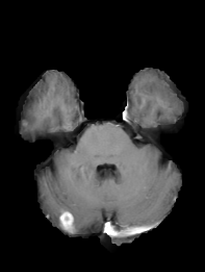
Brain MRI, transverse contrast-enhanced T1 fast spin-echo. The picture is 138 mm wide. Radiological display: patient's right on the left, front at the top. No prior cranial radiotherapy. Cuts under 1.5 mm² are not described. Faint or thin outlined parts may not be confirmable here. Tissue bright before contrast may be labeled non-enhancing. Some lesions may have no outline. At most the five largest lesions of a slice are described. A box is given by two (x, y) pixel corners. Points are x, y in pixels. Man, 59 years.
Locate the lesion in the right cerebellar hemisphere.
Box (60, 209)-(76, 231).
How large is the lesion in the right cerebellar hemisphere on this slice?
About 16 × 11 mm.